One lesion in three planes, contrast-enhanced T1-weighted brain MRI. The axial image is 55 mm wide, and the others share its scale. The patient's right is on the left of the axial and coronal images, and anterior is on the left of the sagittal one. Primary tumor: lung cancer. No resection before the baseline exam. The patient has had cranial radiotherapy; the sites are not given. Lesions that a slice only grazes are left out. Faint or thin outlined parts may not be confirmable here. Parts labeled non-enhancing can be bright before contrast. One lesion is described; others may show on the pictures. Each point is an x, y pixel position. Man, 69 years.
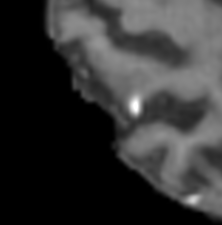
Axial: 7 × 5 mm, (135, 103).
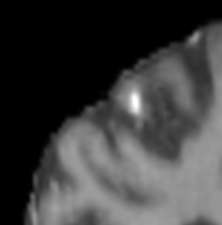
Coronal: 7 × 5 mm, (135, 104).
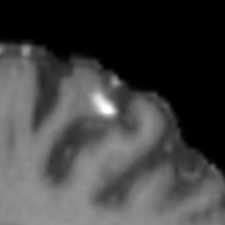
Sagittal: 9 × 6 mm, (100, 104).
- The images show an enhancing lesion in the right parietal lobe.
- It measures 7 × 5 mm in the axial plane and 8 mm in total height, with a volume of 0.10 mL.